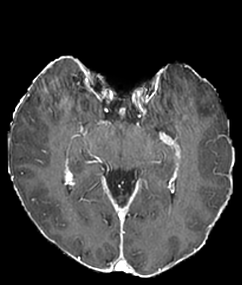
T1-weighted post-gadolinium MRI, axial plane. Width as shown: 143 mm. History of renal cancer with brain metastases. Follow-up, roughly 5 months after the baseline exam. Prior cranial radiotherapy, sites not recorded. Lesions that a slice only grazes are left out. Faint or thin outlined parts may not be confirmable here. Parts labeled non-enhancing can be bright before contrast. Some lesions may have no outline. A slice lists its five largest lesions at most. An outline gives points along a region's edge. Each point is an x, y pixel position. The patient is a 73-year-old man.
A metastatic lesion, 11 × 6 mm, lies in the left cerebral hemisphere. Position: outline (159, 132) (164, 132) (169, 135) (174, 140) (174, 144) (167, 145) (161, 141) (159, 138).